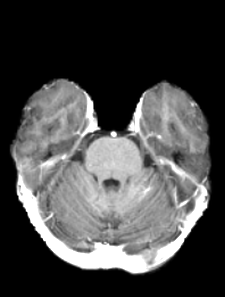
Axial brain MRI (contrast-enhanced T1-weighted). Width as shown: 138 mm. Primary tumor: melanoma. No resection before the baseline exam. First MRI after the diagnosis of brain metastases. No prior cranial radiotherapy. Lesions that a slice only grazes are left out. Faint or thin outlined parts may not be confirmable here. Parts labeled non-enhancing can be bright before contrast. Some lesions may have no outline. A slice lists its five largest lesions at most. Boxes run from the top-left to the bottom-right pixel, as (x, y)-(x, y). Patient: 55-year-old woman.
{"lesion 1": "faint lesion in the left temporal lobe, 4 mm; box (197, 124)-(202, 130)"}